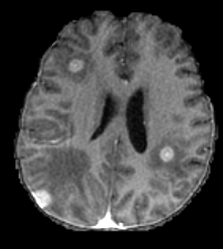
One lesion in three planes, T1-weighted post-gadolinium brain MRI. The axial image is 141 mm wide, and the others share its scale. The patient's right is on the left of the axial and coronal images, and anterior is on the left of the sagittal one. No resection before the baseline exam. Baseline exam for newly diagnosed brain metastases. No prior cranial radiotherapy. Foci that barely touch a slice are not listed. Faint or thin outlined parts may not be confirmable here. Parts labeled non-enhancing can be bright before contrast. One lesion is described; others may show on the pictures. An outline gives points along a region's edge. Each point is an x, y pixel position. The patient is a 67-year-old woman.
Axial: 11 × 9 mm, outline 74,59 83,61 83,68 81,71 71,72 68,70 70,66 70,61.
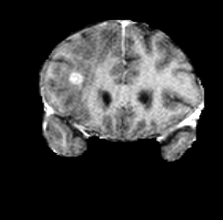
Coronal: 11 × 9 mm, outline 71,71 76,71 82,74 83,81 81,85 72,84 70,82.
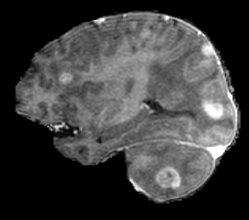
Sagittal: 10 × 9 mm, outline 63,71 71,72 72,74 71,83 68,84 60,83 59,77 61,72.
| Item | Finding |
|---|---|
| Lesion | enhancing metastasis in the right frontal lobe |
| Size | 11 × 9 mm axial, 9 mm high, 0.36 mL |